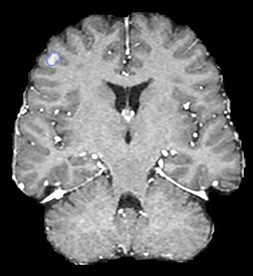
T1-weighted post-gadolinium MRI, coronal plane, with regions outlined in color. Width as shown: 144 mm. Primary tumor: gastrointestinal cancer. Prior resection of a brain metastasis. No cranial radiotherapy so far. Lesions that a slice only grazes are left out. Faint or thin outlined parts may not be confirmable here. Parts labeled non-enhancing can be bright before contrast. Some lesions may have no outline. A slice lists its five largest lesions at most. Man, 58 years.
Blue: tumor.
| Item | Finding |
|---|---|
| Lesion 1 | enhancing nodule in the right frontal lobe, 8 × 6 mm |